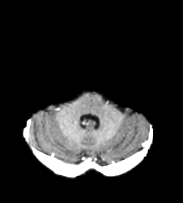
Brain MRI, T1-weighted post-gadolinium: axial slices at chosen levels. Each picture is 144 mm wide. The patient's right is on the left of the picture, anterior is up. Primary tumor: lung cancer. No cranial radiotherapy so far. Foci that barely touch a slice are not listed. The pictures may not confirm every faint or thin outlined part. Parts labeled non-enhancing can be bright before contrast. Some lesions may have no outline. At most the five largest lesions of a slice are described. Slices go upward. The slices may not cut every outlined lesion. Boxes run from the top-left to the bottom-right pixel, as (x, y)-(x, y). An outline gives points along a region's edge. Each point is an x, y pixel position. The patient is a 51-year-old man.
Slice 1: No metastasis recorded here.
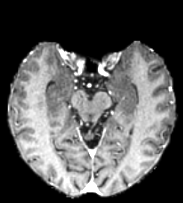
Slice 2: No lesion marked on this slice.
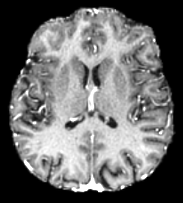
Slice 3: No lesion marked on this slice.
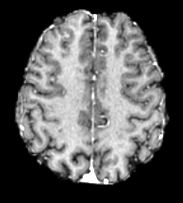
Slice 4: Faint lesion in the right frontal lobe, 5 × 4 mm, outline (50, 77) (56, 77) (56, 79) (51, 82).
One metastasis of 5 × 4 mm (0.03 mL) lies in the right frontal lobe.